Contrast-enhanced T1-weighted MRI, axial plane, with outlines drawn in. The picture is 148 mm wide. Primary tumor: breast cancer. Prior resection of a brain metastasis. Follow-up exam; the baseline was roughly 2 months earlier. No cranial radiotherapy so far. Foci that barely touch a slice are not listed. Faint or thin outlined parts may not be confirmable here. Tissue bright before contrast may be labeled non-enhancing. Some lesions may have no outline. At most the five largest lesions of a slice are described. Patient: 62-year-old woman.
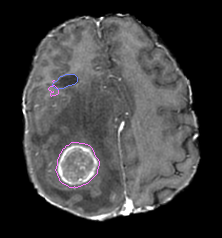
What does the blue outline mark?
Postoperative cavity in the right frontal lobe, 17 × 8 mm.
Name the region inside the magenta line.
In the right frontal lobe there is enhancing tissue at the cavity margin, 7 × 7 mm. It barely stands out from the surrounding brain here. A metastasis in the right frontoparietal region measures 31 × 28 mm.